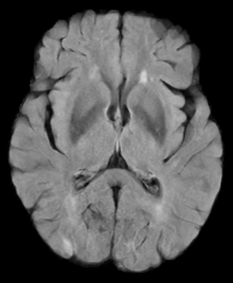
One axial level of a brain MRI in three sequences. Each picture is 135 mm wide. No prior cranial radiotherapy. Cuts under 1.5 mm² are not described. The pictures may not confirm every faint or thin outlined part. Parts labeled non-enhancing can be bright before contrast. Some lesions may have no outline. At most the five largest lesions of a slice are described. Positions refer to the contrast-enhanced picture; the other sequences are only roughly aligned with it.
T2 FLAIR image.
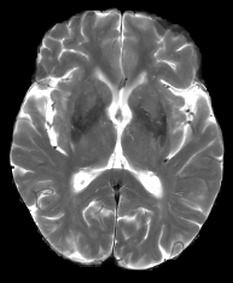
T2-weighted image.
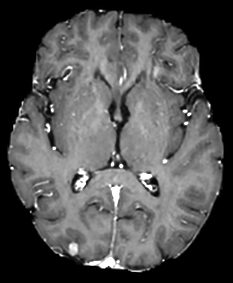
Post-contrast T1-weighted image.
{"lesion 1": "enhancing metastasis in the right parieto-occipital region, 9 × 7 mm, edema 9 × 5 mm beside it"}